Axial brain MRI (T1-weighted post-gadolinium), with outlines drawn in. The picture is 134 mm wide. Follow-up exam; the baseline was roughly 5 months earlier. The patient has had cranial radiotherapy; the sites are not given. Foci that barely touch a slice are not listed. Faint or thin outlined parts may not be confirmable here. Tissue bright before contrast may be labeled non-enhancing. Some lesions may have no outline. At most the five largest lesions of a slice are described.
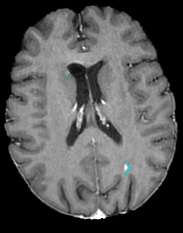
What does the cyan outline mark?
There is a poorly enhancing lesion in the right cerebral hemisphere, measuring 2 mm. An enhancing lesion in the left parietal lobe measures 7 × 4 mm.